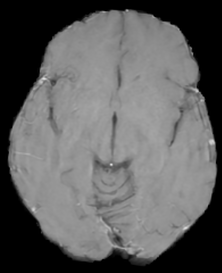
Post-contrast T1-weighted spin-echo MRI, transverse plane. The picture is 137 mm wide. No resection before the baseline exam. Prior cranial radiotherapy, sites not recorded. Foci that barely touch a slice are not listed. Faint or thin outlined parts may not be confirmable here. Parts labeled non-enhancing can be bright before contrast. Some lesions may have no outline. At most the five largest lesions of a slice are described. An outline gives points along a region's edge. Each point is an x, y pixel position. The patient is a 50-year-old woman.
Findings: There is a surgical cavity in the left temporal lobe, 9 × 6 mm on this slice. Position: outline 178,189 182,190 185,194 184,203 180,203 175,198 175,192.
Impression: Surgical cavity.